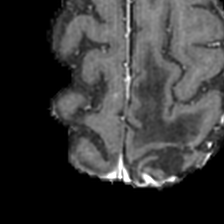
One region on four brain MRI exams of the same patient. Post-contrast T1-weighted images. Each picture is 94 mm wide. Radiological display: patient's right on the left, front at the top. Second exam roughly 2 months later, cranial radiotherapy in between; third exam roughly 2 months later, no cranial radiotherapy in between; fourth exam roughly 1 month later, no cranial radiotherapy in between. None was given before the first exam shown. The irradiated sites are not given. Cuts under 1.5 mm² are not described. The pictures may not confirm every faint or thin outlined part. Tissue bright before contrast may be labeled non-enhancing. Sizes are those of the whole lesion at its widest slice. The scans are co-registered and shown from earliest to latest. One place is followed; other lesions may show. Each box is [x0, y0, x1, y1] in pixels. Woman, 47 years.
First exam: 4 mm, 0.03 mL, faint, box [112, 91, 121, 100].
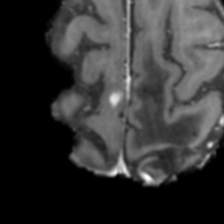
Second exam: 10 × 6 mm, 0.21 mL, box [107, 90, 123, 108].
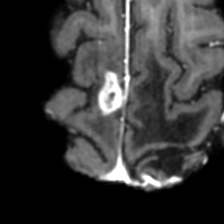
Third exam: 20 × 11 mm, 1.9 mL, box [98, 71, 125, 117].
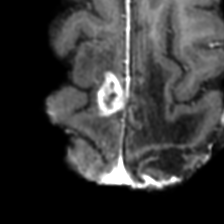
Fourth exam: 20 × 13 mm, 2.4 mL, box [96, 71, 127, 117].
Target: a metastasis in the right frontal lobe. On the second exam, it is larger: 10 mm, previously 4 mm (volume 0.03 to 0.21 mL). On the third exam, it increased from 10 to 20 mm. On the fourth exam, it measures 20 mm against 20 mm before (volume 1.9 to 2.4 mL).